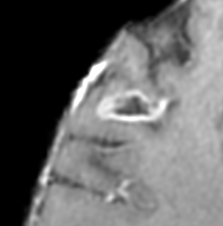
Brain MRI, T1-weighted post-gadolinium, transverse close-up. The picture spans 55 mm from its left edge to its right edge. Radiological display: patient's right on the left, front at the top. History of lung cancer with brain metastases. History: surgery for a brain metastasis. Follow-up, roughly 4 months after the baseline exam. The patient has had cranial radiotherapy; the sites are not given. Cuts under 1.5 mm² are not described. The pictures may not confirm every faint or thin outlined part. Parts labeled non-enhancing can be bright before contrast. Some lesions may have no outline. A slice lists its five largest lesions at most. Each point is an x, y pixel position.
- There is a surgical cavity in the right frontal lobe, 10 × 5 mm on this slice. Position: (131, 105).
- There is enhancing tissue at the cavity margin in the right frontal lobe, measuring 18 mm long and up to 5 mm thick. In the picture: (109, 97).